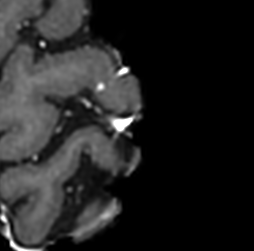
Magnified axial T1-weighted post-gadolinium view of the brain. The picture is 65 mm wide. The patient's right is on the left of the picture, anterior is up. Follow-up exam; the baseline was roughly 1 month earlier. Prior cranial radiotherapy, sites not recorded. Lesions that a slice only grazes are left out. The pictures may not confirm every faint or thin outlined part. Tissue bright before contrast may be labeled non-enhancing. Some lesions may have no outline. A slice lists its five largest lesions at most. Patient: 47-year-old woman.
- In the left frontal lobe there is an enhancing lesion, 2 mm.